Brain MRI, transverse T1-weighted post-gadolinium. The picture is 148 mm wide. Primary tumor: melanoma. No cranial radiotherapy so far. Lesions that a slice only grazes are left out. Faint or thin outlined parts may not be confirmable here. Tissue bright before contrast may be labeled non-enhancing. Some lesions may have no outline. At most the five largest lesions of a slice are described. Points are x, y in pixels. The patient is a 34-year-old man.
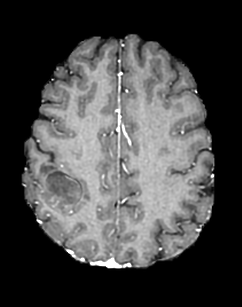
There is a metastatic lesion in the right frontoparietal region, measuring 26 × 23 mm. Location in the picture: (63, 194).